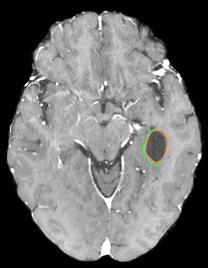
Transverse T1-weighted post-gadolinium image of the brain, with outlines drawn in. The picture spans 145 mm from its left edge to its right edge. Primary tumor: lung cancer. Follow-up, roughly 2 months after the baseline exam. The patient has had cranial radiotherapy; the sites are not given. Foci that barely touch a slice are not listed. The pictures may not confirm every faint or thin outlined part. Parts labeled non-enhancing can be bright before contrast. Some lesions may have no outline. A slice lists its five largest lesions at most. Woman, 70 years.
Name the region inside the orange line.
The non-enhancing core, 22 × 15 mm.
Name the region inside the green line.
A largely non-enhancing lesion in the left temporal lobe measures 25 × 17 mm.